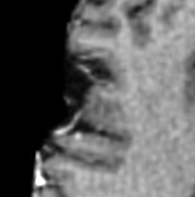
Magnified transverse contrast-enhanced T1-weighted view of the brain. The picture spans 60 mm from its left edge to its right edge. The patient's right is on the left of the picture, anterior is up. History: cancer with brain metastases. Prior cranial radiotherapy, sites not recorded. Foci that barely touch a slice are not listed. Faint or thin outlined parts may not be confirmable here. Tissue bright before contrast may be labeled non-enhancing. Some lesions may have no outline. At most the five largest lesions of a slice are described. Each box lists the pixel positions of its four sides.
A metastasis, 3 mm, lies in the right frontal lobe. In the picture: box left=73, top=131, right=83, bottom=140.